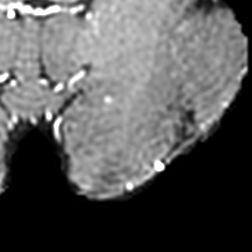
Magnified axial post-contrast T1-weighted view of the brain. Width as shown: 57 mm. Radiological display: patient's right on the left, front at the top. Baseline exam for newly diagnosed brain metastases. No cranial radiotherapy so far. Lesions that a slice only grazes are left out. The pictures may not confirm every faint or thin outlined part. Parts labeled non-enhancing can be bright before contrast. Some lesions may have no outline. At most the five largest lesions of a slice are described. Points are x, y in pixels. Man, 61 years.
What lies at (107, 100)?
There is an enhancing nodule in the left cerebellar hemisphere, measuring 3 mm.